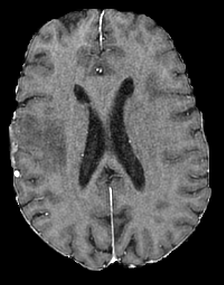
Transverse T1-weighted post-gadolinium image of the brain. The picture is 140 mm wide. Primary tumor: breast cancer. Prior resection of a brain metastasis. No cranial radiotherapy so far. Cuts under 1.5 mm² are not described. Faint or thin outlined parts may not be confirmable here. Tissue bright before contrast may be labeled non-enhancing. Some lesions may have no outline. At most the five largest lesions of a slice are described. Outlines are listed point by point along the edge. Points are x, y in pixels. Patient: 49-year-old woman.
A resection cavity of 18 × 10 mm lies in the right frontoparietal region. Position: parts at outline (11, 126) (17, 136) (22, 134) (26, 137) (25, 144) (22, 146) (22, 149) (16, 151) (13, 154) (11, 154) (12, 148) (10, 145) and outline (12, 157) (15, 159) (15, 167) (14, 168) (12, 167).